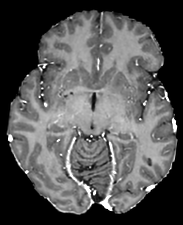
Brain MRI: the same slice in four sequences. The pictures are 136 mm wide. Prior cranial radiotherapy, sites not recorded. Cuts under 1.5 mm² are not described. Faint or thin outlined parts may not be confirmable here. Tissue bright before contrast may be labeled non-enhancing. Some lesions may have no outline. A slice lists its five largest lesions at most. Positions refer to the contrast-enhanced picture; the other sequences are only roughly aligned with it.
Contrast-enhanced T1-weighted image.
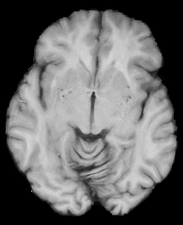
Pre-contrast T1-weighted image.
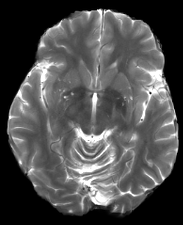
T2-weighted image.
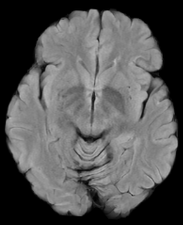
FLAIR image.
Postoperative cavity in the left temporal lobe, 7 × 4 mm.